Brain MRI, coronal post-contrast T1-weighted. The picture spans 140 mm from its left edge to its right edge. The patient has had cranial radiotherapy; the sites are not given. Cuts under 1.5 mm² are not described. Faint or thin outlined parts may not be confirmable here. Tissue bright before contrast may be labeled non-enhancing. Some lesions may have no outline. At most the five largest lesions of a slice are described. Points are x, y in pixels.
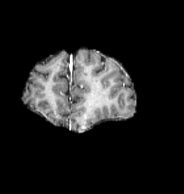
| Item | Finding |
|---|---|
| Lesion 1 | lesion in the right frontal lobe, 12 × 9 mm; (45, 102) |